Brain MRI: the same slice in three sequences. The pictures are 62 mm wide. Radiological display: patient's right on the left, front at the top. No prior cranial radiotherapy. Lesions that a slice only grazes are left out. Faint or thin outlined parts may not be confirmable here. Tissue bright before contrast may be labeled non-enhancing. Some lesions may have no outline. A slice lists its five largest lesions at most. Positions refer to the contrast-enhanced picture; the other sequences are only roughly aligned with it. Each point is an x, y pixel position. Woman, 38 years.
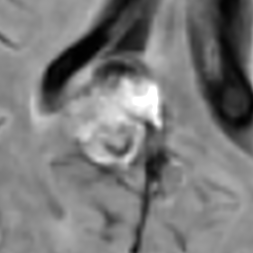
T2 FLAIR image.
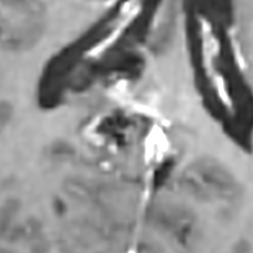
Contrast-enhanced T1-weighted image.
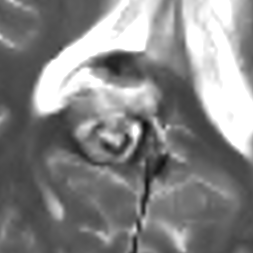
T2-weighted image.
A resection cavity of 18 × 12 mm lies in the right cerebral hemisphere. T2/FLAIR-bright signal of 25 × 12 mm, edema or treatment change, borders it. Position: parts at (121, 59) and (110, 126). Enhancing tissue at the cavity margin, 23 × 16 mm in two parts, lies in the right cerebral hemisphere. The same patch of bright signal touches it. Position: parts at (130, 101) and (130, 131).